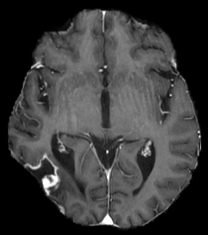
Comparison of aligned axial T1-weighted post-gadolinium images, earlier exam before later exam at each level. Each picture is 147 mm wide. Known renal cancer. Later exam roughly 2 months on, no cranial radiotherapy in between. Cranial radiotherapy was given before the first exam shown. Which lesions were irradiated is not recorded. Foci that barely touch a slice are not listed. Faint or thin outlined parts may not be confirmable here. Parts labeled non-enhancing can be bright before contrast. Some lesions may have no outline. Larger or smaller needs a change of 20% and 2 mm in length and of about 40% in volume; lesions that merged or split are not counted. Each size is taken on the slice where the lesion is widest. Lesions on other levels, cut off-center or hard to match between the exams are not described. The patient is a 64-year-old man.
Level 1, earlier: enhancing tissue at the cavity margin in the right cerebral hemisphere, 30 mm.
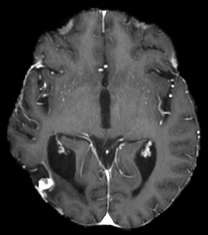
Level 1, later: the enhancement along the surgical cavity in the right cerebral hemisphere has a volume of 1.5 mL, previously 3.5 mL.
{"outlined metastases apart from tissue at the site of surgery": "0 earlier, 0 later", "their volume": "0 to 0 mL"}